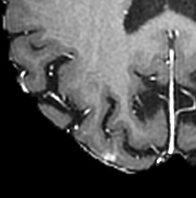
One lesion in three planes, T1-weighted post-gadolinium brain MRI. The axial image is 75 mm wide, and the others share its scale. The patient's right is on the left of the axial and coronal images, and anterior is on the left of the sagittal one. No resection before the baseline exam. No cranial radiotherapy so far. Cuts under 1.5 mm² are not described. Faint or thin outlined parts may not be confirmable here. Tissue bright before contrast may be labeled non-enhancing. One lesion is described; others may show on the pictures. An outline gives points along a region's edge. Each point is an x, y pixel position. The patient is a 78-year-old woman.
Axial: 5 × 4 mm, outline 106,152 115,156 115,162 107,161 104,159.
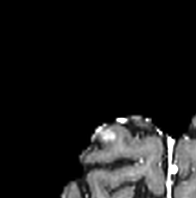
Coronal: 6 × 5 mm, outline 108,129 115,132 115,142 113,143 103,139 102,132.
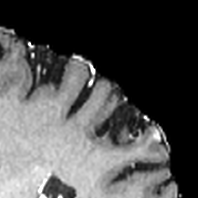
Sagittal: 5 × 4 mm, outline 153,130 161,132 161,142 157,142 152,136 155,133.
There is an enhancing metastasis in the right parietal lobe. Overall size: 5 × 4 mm axially, 5 mm craniocaudally; volume 0.04 mL.